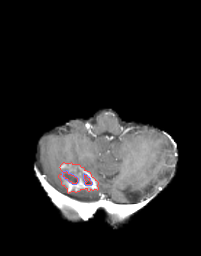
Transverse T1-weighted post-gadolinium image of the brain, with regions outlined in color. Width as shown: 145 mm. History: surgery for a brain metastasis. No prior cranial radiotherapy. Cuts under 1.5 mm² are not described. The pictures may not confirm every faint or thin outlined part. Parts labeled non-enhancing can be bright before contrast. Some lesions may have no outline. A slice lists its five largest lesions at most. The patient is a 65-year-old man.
Red: tumor; blue: surgical cavity.
Postoperative cavity in the right cerebellar hemisphere, 13 × 6 mm. There is enhancing tissue at the cavity margin in the right cerebellar hemisphere, measuring 32 × 21 mm.